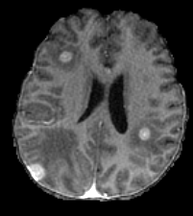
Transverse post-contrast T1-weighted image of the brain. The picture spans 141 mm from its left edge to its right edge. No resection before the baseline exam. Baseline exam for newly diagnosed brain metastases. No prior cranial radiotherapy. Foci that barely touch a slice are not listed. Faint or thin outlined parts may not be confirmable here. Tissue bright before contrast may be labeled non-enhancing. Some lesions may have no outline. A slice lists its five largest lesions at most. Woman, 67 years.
Findings: This slice shows three metastases. A metastasis, 16 × 13 mm, lies in the right parieto-occipital region. A metastasis, 10 × 9 mm, lies in the right frontal lobe. An enhancing nodule, 10 × 9 mm, lies in the left frontoparietal region.
Impression: Multiple brain metastases.